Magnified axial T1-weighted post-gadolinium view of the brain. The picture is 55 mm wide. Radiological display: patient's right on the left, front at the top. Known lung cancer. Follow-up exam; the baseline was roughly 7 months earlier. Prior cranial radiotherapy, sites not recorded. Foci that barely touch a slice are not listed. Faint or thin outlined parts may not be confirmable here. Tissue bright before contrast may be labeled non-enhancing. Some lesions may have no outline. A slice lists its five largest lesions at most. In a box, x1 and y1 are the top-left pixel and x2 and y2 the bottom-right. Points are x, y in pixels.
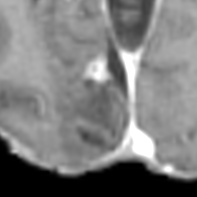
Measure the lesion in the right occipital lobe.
About 8 × 7 mm.
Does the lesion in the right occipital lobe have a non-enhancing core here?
No non-enhancing core is outlined in it.